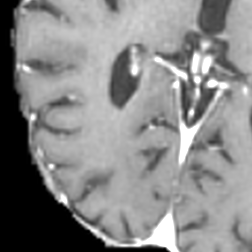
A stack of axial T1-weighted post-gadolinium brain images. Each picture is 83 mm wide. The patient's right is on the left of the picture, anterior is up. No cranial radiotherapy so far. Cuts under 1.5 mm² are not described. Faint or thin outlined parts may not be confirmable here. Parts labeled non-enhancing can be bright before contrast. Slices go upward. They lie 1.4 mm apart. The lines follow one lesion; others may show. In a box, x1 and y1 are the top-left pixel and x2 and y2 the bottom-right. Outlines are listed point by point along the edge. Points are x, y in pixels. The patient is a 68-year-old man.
Slice 1: the lesion has no outline here.
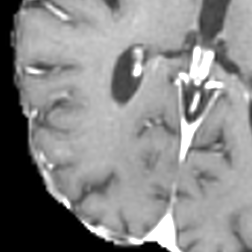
Slice 2: 6 × 3 mm in two parts, faint, parts at box x1=54 y1=149 x2=63 y2=156 and box x1=67 y1=151 x2=72 y2=156.
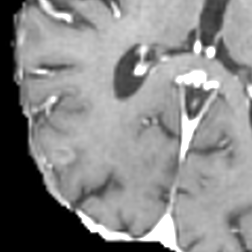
Slice 3: 8 × 7 mm, faint, outline 56,146 72,149 76,153 73,162 53,165 52,155.
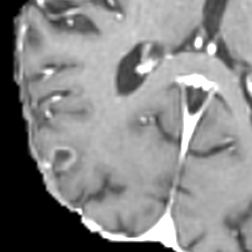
Slice 4: 10 × 8 mm, with a non-enhancing core, outline 55,147 72,147 76,151 75,162 66,171 56,171 50,163 50,154.
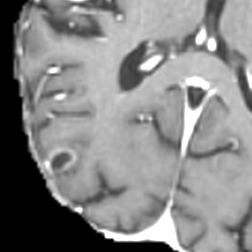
Slice 5: 11 × 9 mm, with a non-enhancing core, outline 55,147 68,147 79,157 68,171 52,171 45,166.
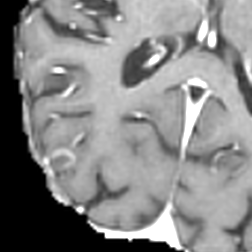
Slice 6: 10 × 8 mm, with a non-enhancing core, outline 60,147 72,149 76,160 60,171 57,167 50,169 47,164 52,151.
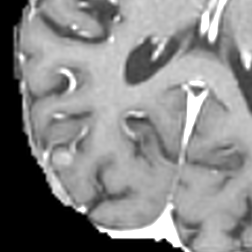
Slice 7: 8 × 6 mm, faint, outline 60,149 73,154 73,164 64,167 53,165 52,157.
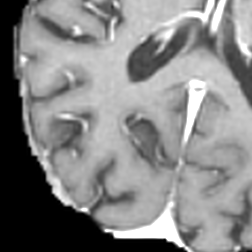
Slice 8: the lesion has no outline here.
The images show an enhancing metastasis in the right parieto-occipital region. Overall size: 11 × 9 mm axially, 8 mm craniocaudally; volume 0.37 mL. About 25% of the lesion does not enhance.